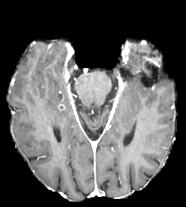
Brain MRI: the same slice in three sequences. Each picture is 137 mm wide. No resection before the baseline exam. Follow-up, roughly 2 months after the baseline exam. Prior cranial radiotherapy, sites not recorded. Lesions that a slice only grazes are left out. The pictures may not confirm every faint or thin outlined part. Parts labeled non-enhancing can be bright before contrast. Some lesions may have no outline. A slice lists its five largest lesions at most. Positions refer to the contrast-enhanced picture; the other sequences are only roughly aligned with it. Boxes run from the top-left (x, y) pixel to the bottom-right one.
T1-weighted post-gadolinium image.
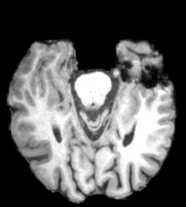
Unenhanced T1-weighted image.
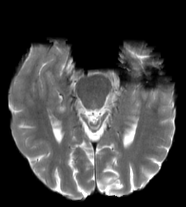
T2-weighted image.
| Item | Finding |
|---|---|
| Lesion 1 | enhancing lesion in the right temporal lobe, 8 × 6 mm, edema 7 × 4 mm beside it; box (56, 104) to (66, 111) |